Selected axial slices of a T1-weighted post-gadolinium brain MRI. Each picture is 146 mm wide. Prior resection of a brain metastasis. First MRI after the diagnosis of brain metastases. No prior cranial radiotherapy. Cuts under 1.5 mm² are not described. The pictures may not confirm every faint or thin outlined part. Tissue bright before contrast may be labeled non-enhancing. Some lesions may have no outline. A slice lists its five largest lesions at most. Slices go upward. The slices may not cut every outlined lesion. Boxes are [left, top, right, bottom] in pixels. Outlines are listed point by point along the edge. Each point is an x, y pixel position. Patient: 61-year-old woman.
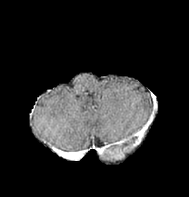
Slice 1: No lesion marked on this slice.
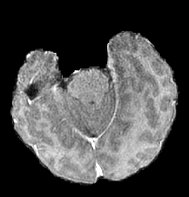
Slice 2: No metastasis is outlined at this level.
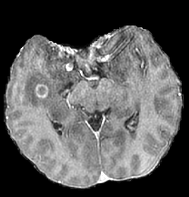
Slice 3: Enhancing lesion in the right temporal lobe, 12 × 12 mm, outline 37,84 46,85 49,88 48,95 46,98 39,98 36,96 35,88.
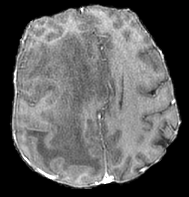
Slice 4: Surgical cavity in the right frontal lobe, 7 × 5 mm; outline 50,75 58,75 58,77 56,80 51,81 51,79 49,77.
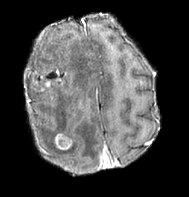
Slice 5: Enhancing tissue at the cavity margin in the right frontal lobe, 8 × 4 mm in two parts, parts at box [40, 87, 45, 92] and box [46, 85, 50, 87]; enhancing metastasis in the right frontoparietal region, 16 × 14 mm, outline 58,133 63,133 65,135 68,135 69,137 73,139 74,144 70,149 68,150 58,150 56,148 54,144 54,138; enhancement along the surgical cavity in the right frontal lobe, 4 mm, box [56, 69, 59, 74]; enhancement along the surgical cavity in the right frontal lobe, 3 mm, box [58, 79, 62, 82]; surgical cavity in the right frontal lobe, 22 × 18 mm; parts at outline 27,81 32,85 31,92 27,90 and outline 54,66 58,67 56,72 60,74 62,79 59,79 58,82 51,85 45,85 40,81 39,82 38,85 35,83 35,71 38,72 39,75 44,70.
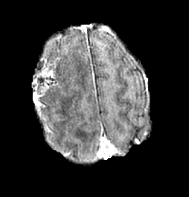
Slice 6: Enhancing tissue at the cavity margin in the right frontal lobe, 19 × 5 mm in three parts, parts at outline 40,94 44,94 42,97 37,97 and outline 47,85 49,85 49,89 46,92 41,92 41,90 and (56, 83); enhancing tissue at the cavity margin in the right frontal lobe, 12 × 4 mm in two parts, parts at outline 50,70 53,70 53,73 52,73 51,75 47,76 46,73 48,73 and outline 54,62 56,63 56,65 54,65; surgical cavity in the right frontal lobe, 22 × 14 mm; outline 49,66 53,66 57,70 57,74 59,75 57,79 58,82 56,84 48,85 42,90 37,90 37,87 39,85 36,81 38,79 38,77.
The exam shows two outlined metastases, 2.9 mL in all. The largest by volume lies in the right frontoparietal region and measures 18 × 16 mm. Surgical cavity in the right frontal lobe, 29 × 17 mm, with 0.78 mL of enhancing tissue at its margin.